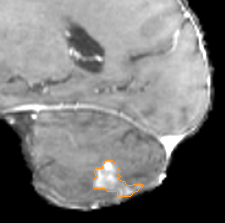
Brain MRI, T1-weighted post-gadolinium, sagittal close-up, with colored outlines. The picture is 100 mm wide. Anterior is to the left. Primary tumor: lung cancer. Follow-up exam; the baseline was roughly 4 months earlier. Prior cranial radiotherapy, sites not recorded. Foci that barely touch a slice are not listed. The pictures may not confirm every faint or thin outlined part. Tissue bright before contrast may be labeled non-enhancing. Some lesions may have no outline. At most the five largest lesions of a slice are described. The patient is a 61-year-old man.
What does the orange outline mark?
There is enhancing tissue at the cavity margin in the left cerebellar hemisphere, measuring 22 × 14 mm.